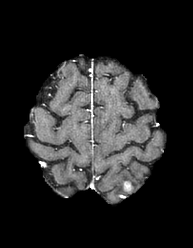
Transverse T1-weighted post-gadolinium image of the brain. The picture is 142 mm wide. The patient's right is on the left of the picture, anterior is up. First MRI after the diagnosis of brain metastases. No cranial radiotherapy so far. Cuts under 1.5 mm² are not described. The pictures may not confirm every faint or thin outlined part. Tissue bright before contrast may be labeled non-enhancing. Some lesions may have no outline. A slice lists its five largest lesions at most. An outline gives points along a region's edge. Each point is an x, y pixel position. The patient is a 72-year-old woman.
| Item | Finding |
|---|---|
| Lesion 1 | enhancing metastasis in the left parietal lobe, 11 × 9 mm; outline (125, 180) (129, 180) (133, 184) (134, 191) (132, 193) (126, 193) (123, 191) (122, 184) |